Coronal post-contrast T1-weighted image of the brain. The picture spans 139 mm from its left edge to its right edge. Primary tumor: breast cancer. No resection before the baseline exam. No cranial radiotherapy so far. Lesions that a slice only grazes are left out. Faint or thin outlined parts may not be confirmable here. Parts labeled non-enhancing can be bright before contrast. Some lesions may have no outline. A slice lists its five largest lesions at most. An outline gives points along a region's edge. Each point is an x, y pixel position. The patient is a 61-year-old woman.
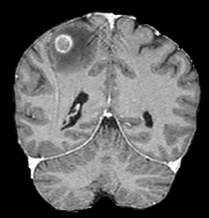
- An enhancing lesion in the right frontoparietal region measures 15 × 14 mm. A non-enhancing core lies within it. In the picture: outline 59,34 71,35 73,38 73,48 67,54 57,53 54,48 54,39.